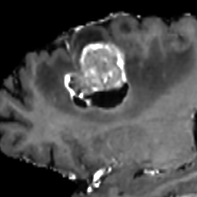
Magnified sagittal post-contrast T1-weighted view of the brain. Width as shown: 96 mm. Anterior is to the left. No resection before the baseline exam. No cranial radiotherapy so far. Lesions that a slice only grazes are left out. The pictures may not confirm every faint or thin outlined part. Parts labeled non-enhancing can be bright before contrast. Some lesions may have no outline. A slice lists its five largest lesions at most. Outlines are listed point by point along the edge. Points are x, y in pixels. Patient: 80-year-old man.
{"lesion 1": "enhancing metastasis in the left frontal lobe, 52 × 34 mm in two parts, partly non-enhancing; parts at outline (91, 41) (115, 41) (129, 56) (126, 71) (132, 95) (114, 115) (79, 112) (64, 87) (64, 75) (78, 66) (80, 50) and outline (100, 20) (105, 20) (101, 24) (92, 24) (92, 21) (99, 21)"}